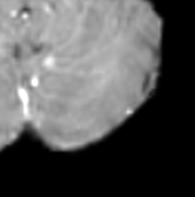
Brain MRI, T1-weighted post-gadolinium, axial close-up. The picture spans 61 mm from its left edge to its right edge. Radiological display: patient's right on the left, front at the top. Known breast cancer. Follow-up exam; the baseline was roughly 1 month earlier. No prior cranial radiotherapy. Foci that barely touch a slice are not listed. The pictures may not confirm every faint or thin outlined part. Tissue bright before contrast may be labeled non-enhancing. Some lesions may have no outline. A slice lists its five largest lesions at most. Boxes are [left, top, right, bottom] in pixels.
There is a metastasis in the left medial cerebellum, measuring 5 × 4 mm. In the picture: box [42, 55, 55, 71].